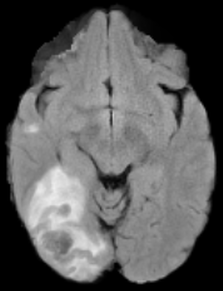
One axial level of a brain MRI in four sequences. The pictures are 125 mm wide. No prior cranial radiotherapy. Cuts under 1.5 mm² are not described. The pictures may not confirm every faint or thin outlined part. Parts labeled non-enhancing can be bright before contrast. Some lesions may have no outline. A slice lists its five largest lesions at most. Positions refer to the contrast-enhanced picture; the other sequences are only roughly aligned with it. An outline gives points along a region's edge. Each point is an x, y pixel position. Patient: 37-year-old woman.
FLAIR image.
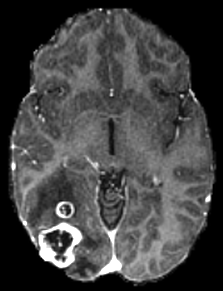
T1-weighted post-gadolinium image.
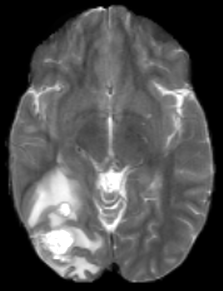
T2-weighted image.
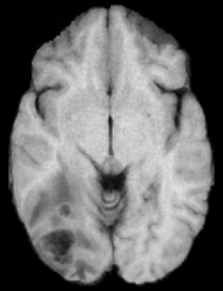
Unenhanced T1-weighted image.
- This slice shows two metastases.
- An enhancing mass, 27 × 25 mm, lies in the right cerebral hemisphere. It is ring-enhancing. Bright T2/FLAIR signal (edema) of 65 × 41 mm surrounds it. In the picture: outline 61,221 81,231 81,242 74,251 75,260 66,268 56,267 43,260 39,254 41,231 50,229.
- In the right temporo-occipital region there is an enhancing lesion, 12 × 12 mm. A non-enhancing core lies within it. The bright T2/FLAIR signal around it joins that of the neighboring lesion. Position: outline 65,200 75,206 75,214 69,220 59,218 55,213 58,203.